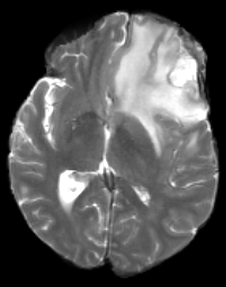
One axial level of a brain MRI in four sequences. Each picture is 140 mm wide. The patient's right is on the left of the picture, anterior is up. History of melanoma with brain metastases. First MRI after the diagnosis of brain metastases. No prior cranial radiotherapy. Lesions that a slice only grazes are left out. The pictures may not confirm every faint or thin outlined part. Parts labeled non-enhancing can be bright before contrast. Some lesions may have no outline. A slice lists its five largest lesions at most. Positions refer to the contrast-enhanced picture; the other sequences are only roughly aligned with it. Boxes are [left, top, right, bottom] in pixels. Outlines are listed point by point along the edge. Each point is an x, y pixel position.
T2-weighted image.
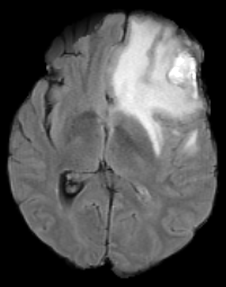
T2 FLAIR image.
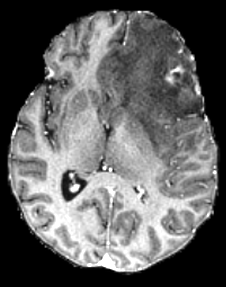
T1-weighted post-gadolinium image.
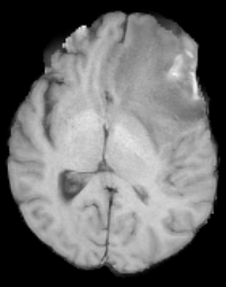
Unenhanced T1-weighted image.
There is a surgical cavity in the left frontal lobe, 24 × 18 mm on this slice. T2/FLAIR-bright signal of 87 × 55 mm, edema or treatment change, borders it. Position: box [171, 52, 198, 90]. There is enhancement along the surgical cavity in the left fronto-insular region, measuring 16 mm long and up to 5 mm thick. It lies within the bright signal around the cavity. Position: outline 180,64 184,65 185,73 184,75 180,75 177,72 175,72 173,74 174,82 171,87 170,84 164,80 165,75 170,69.